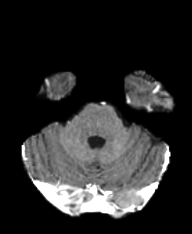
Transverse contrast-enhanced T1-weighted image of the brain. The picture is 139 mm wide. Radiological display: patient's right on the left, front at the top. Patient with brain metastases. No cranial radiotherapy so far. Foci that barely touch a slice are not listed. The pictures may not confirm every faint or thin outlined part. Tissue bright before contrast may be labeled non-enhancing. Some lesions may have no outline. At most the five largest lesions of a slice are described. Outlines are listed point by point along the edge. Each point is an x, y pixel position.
{"cavity": "near the tentorium on the right, 24 × 14 mm; outline (58, 190) (65, 191) (65, 195) (63, 196) (64, 197) (70, 194) (72, 195) (69, 199) (68, 203) (71, 207) (75, 208) (74, 210) (76, 214) (68, 214) (67, 212) (57, 208) (53, 202) (49, 200) (48, 196) (52, 193) (52, 191) (57, 192)"}